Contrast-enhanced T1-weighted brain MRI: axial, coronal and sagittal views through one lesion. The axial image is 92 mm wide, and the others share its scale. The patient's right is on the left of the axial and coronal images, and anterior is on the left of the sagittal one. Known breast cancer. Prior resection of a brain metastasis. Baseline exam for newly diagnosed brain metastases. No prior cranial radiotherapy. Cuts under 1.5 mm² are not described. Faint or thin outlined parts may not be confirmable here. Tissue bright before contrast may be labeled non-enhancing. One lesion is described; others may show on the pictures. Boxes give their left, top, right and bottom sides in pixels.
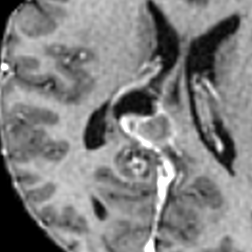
Axial: 12 × 9 mm, box left=117, top=157, right=146, bottom=182.
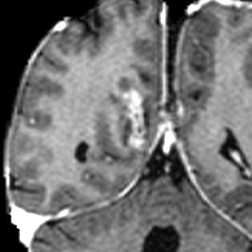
Coronal: 22 × 15 mm in two parts, parts at box left=114, top=90, right=146, bottom=150 and box left=117, top=128, right=121, bottom=137.
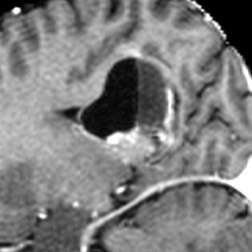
Sagittal: 22 × 9 mm, box left=157, top=90, right=181, bottom=150.
Findings: The images show enhancement along the surgical cavity in the right parieto-occipital region. It extends over 12 mm in the axial plane and 22 mm in height; volume 0.85 mL.